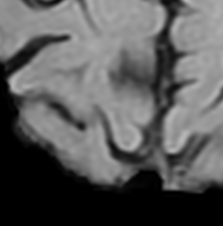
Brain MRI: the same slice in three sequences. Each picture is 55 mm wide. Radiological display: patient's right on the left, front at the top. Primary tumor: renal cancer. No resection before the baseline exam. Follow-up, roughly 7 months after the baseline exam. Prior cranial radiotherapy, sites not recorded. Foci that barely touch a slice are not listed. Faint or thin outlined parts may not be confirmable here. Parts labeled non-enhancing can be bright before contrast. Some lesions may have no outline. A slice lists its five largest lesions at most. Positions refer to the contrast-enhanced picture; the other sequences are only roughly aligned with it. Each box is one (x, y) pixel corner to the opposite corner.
FLAIR image.
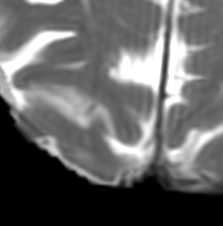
T2-weighted image.
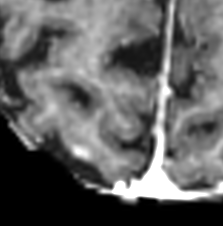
Contrast-enhanced T1-weighted image.
Findings: An enhancing lesion in the right parietal lobe measures 6 × 4 mm. There is no edema around it at this level. In the picture: box (71, 142) to (94, 162).
Impression: Metastasis in the right parietal lobe.